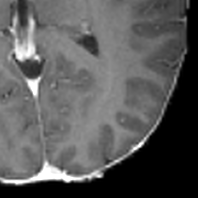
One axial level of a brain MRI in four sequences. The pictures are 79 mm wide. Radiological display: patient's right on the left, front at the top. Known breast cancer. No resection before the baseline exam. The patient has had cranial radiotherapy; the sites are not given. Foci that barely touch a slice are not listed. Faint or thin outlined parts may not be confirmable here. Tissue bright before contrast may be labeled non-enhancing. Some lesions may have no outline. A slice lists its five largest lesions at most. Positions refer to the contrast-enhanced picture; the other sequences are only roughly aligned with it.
Post-contrast T1-weighted image.
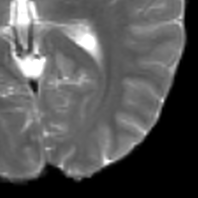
T2-weighted image.
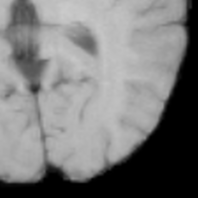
Unenhanced T1-weighted image.
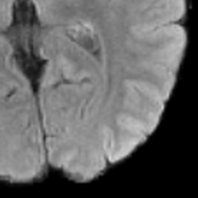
T2 FLAIR image.
Findings: A plaque-like enhancing deposit on the right measures 9 × 3 mm in the part shown. A sheet-like enhancing lesion, 50 mm long and up to 3 mm thick, lies over the left parieto-occipital region.
Impression: Multiple brain metastases.